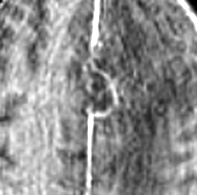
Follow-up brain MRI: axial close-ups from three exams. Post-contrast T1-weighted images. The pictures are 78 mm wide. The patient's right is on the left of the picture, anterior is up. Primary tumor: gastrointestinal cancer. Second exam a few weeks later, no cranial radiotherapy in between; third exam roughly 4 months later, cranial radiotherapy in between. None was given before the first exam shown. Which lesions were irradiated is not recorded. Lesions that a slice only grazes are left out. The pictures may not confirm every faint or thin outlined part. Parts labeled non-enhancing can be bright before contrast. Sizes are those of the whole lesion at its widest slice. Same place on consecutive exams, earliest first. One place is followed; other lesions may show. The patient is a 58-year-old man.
First exam: 26 × 14 mm, 0.69 mL in two parts.
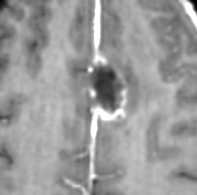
Second exam: 30 × 18 mm, 2.2 mL.
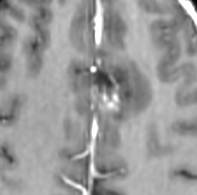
Third exam: 15 × 10 mm, 0.32 mL.
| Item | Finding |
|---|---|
| Lesion | enhancing tissue at the cavity margin in the left cerebral hemisphere |
| Second exam | has a volume of 2.2 mL, previously 0.69 mL |
| Third exam | is smaller: 15 mm, previously 30 mm |